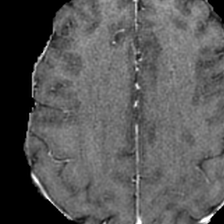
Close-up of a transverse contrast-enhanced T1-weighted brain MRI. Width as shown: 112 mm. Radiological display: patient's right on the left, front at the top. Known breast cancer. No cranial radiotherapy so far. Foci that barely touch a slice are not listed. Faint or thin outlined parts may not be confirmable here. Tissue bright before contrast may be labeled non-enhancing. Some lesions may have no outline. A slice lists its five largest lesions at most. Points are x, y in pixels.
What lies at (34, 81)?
A thin, surface-based enhancing metastasis, 62 mm from end to end in two parts, lies over the right frontotemporal region.